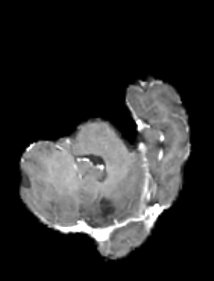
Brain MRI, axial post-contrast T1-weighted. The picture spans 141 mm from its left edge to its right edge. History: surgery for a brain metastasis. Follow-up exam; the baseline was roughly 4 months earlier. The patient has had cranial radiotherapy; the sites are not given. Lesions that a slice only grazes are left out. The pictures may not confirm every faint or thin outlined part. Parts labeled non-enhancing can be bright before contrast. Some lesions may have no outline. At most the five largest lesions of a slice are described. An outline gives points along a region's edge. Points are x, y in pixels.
There is a surgical cavity in the left cerebellar hemisphere, 14 × 10 mm on this slice. Position: outline 101,197 110,200 111,204 115,206 115,212 110,216 103,218 100,214 101,211 99,205. Postoperative cavity in the right cerebellar hemisphere, 13 × 7 mm. Position: outline 22,170 26,172 26,174 30,179 30,183 32,184 32,187 29,189 25,189 23,187 21,187 21,182 22,181 21,173.